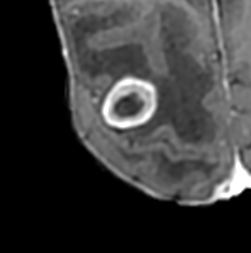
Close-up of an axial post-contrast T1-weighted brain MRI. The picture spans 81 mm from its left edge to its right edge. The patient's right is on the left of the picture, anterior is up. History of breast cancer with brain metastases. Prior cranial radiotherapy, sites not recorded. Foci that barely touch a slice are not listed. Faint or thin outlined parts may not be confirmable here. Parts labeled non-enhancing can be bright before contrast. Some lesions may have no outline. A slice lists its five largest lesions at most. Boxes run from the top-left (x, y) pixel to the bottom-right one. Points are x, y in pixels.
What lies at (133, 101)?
A metastasis in the right frontoparietal region measures 20 × 17 mm. It enhances as a rim around a non-enhancing center.
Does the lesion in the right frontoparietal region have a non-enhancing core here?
Yes, a non-enhancing core is outlined in it.
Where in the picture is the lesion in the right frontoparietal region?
Box (101, 75) to (160, 130).